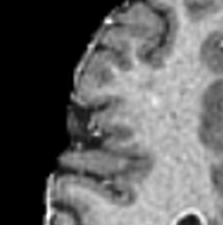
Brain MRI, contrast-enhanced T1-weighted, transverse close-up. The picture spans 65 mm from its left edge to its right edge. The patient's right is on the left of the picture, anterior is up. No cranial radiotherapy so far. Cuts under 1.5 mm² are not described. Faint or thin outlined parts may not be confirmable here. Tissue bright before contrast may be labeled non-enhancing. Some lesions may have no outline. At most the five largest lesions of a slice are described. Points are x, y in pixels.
{"lesion 1": "enhancing metastasis in the right frontal lobe, 2 mm; (155, 100)", "lesion 2": "lesion in the right frontoparietal region, 12 × 6 mm in the part shown; (190, 215)"}